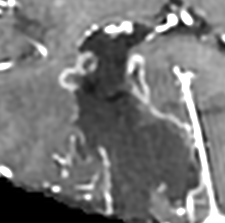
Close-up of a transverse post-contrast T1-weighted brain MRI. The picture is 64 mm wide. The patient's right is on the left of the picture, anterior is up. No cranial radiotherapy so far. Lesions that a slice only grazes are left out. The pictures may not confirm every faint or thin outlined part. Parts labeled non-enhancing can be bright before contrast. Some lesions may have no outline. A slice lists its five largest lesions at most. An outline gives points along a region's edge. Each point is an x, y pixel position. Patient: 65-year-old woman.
Postoperative cavity in the right parieto-occipital region, 54 × 33 mm. Position: outline 86,58 91,70 131,72 140,63 144,89 191,124 201,183 179,222 119,222 102,206 99,166 75,135 76,87 63,79 82,73. There is enhancing tissue at the cavity margin in the right frontoparietal region, measuring 12 mm long and up to 3 mm thick. Location in the picture: outline 82,53 88,54 82,65 85,73 83,75 77,72 70,74 65,80 68,83 75,83 77,90 75,93 65,91 56,82 56,77 65,66 74,63 78,55. There is enhancement along the surgical cavity in the right cerebral hemisphere, measuring 13 mm long and up to 3 mm thick. Position: outline 134,53 142,54 145,59 145,80 150,89 149,95 140,85 138,71 141,67 137,64 132,73 125,70 126,61.